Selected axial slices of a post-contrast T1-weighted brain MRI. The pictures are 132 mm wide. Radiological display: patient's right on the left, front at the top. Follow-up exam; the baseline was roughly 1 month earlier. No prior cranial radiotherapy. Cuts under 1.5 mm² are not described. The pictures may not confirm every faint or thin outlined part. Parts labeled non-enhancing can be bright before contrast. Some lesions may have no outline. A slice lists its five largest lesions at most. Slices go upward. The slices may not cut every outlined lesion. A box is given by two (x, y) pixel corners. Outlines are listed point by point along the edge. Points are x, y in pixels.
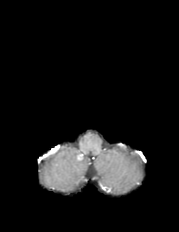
Slice 1: Enhancing metastasis in the right posterior fossa, 7 × 6 mm, outline (79, 154) (84, 154) (84, 159) (81, 162) (77, 161) (77, 155).
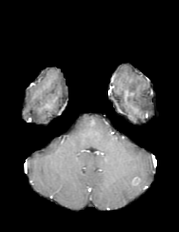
Slice 2: Metastasis in the brainstem, 5 × 4 mm, outline (92, 119) (96, 122) (95, 126) (90, 125); poorly enhancing lesion in the left cerebellar hemisphere, 9 × 7 mm, outline (136, 176) (139, 176) (142, 182) (137, 186) (132, 186) (131, 181).
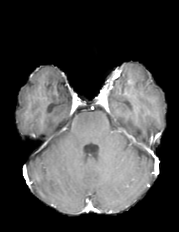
Slice 3: No metastasis recorded here.
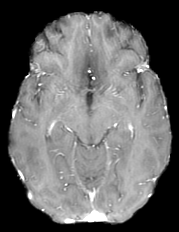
Slice 4: No lesion marked on this slice.
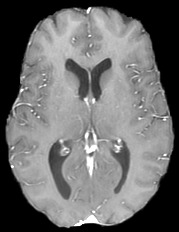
Slice 5: No metastasis is outlined at this level.
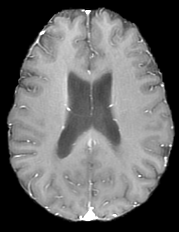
Slice 6: No lesion marked on this slice.
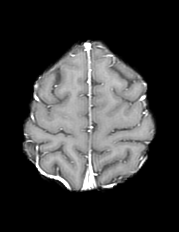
Slice 7: No metastasis recorded here.
The exam shows three outlined metastases, 0.38 mL in all. The largest by volume, 9 × 7 mm, is in the left cerebellar hemisphere.